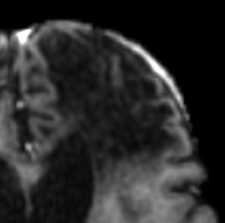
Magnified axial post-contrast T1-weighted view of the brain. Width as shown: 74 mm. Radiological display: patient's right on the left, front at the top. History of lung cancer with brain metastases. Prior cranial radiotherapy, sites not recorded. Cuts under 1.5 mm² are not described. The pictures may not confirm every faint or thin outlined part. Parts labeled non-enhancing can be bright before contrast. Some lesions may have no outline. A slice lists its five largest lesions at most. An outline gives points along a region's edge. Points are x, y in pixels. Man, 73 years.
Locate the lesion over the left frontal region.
Outline 117,31 130,41 141,44 142,47 147,50 151,56 156,59 157,62 162,65 166,71 171,74 174,83 178,86 180,95 184,98 184,107 180,107 178,100 173,96 171,88 169,86 169,82 165,80 161,74 152,71 152,67 140,53 131,50 126,44 123,44 116,37.
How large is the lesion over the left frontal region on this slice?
About 33 mm long and up to 3 mm thick.